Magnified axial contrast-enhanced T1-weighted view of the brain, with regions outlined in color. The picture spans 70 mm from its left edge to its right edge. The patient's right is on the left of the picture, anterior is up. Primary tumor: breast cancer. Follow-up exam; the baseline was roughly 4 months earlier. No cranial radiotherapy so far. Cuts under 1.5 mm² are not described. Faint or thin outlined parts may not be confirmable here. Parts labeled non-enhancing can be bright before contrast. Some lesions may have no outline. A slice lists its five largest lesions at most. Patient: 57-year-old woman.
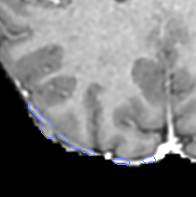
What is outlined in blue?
There is a plaque-like enhancing deposit over the right parieto-occipital region, measuring 50 mm from end to end in five parts. Its enhancement is faint at this level.